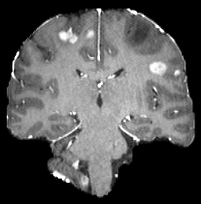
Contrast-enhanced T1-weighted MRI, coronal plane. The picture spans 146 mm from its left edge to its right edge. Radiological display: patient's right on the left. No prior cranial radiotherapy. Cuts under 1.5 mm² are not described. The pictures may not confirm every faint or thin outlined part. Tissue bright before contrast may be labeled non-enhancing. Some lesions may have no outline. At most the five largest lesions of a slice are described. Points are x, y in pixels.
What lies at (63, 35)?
In the right frontal lobe there is a metastatic lesion, 15 × 11 mm.
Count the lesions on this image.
Five: 15 × 11 mm in the right frontal lobe, 9 × 7 mm in the right posterior fossa, 9 × 7 mm in the right frontal lobe, 14 × 12 mm in the left frontoparietal region and 6 × 5 mm in the left frontoparietal region.